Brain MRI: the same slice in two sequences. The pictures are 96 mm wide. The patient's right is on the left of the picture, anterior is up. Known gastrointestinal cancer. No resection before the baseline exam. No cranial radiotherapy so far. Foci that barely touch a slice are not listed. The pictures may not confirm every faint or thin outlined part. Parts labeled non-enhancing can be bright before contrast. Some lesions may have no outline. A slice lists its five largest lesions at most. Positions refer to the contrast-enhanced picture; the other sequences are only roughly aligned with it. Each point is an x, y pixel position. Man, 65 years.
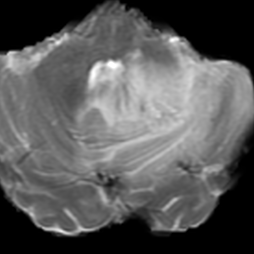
T2-weighted image.
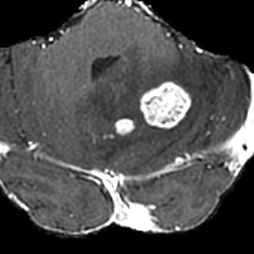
Post-contrast T1-weighted image.
- There is an enhancing metastasis in the cerebellum near the midline, measuring 9 × 8 mm. T2/FLAIR-bright signal around it, in keeping with edema, spans 52 × 36 mm. Location in the picture: (124, 126).
- A metastasis in the left cerebellar hemisphere measures 21 × 18 mm. It shares the same area of edema. Location in the picture: (166, 106).